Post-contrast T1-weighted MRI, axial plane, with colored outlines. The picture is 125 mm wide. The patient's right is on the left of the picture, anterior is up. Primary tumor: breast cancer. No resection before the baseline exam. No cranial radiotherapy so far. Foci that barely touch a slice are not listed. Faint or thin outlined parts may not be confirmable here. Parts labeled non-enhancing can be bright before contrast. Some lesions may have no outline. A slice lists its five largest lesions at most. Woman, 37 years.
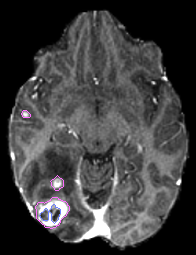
Magenta: tumor; blue: non-enhancing core.
Findings: Three metastases lie at this level. In the right temporal lobe there is an enhancing metastasis, 6 × 4 mm. An enhancing metastasis in the right cerebral hemisphere measures 22 × 18 mm. It is partly non-enhancing. There is an enhancing lesion in the right temporo-occipital region, measuring 9 × 8 mm.